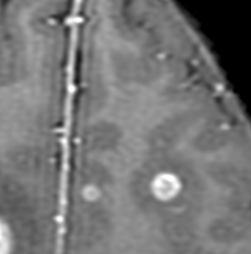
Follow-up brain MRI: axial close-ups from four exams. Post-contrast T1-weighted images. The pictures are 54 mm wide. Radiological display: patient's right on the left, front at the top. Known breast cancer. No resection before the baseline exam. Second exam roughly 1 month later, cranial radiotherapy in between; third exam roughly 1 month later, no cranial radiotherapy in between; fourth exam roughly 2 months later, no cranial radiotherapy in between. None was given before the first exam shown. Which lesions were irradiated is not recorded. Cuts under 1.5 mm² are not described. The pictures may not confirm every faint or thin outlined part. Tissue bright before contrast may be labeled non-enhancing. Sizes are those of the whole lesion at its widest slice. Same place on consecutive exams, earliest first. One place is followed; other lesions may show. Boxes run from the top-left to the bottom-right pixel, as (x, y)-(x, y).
First exam: 5 mm, 0.05 mL, box (80, 184)-(100, 201).
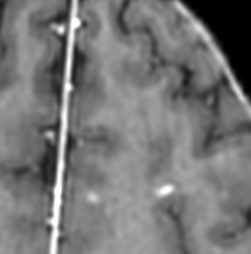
Second exam: 4 mm, 0.01 mL, box (87, 192)-(100, 207).
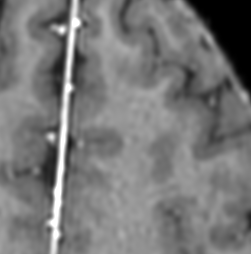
Third exam: no lesion outlined at this place.
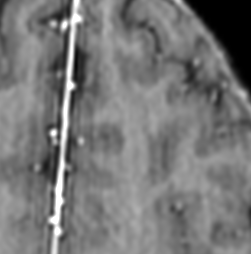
Fourth exam: no lesion outlined at this place.
{"lesion": "lesion in the left frontal lobe", "second exam": "measures 4 mm against 5 mm before (volume 0.05 to 0.01 mL)", "third exam": "has no outline now; it measured 4 mm", "fourth exam": "still has no outline"}